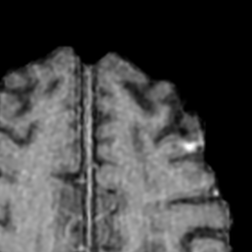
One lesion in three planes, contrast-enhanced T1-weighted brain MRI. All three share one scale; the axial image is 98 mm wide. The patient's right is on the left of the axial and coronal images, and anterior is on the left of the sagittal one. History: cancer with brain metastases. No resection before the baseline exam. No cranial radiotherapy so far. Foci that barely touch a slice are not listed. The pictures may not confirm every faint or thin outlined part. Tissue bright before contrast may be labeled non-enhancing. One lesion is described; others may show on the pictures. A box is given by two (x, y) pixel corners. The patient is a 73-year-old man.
Axial: 8 × 5 mm, box (179, 140)-(197, 152).
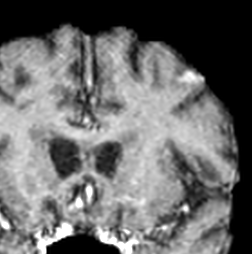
Coronal: 8 × 6 mm, box (179, 70)-(197, 83).
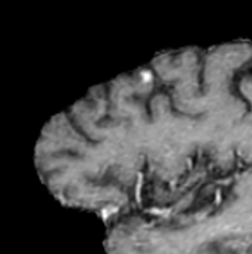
Sagittal: 6 × 5 mm, box (139, 70)-(152, 83).
There is an enhancing lesion in the left frontal lobe. Overall size: 8 × 5 mm axially, 6 mm craniocaudally; volume 0.09 mL.